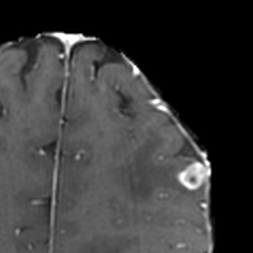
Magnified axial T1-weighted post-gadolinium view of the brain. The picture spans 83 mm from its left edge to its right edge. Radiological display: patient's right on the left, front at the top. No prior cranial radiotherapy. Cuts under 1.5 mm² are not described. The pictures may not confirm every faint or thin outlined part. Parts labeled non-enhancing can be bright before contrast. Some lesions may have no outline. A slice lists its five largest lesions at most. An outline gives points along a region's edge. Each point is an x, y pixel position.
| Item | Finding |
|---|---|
| Lesion 1 | enhancing nodule in the left frontal lobe, 10 × 10 mm, small non-enhancing parts; outline 192,162 200,162 207,169 207,180 195,192 189,192 179,185 177,173 |